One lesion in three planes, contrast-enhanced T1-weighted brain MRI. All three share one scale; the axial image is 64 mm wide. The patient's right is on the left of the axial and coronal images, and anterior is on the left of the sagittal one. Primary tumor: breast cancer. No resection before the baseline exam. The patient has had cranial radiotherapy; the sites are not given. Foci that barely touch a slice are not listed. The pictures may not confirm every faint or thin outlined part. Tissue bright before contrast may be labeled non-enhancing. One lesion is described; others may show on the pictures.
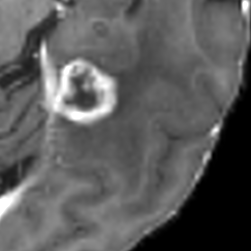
Axial: 18 × 17 mm.
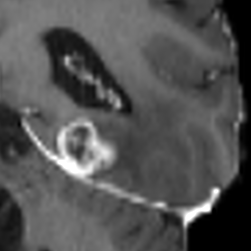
Coronal: 17 × 14 mm.
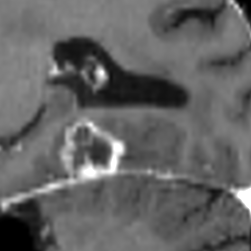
Sagittal: 18 × 16 mm.
- The images show an enhancing lesion near the tentorium on the left.
- It measures 18 × 17 mm in the axial plane and 15 mm in total height, with a volume of 1.9 mL.
- About 19% of the lesion does not enhance.